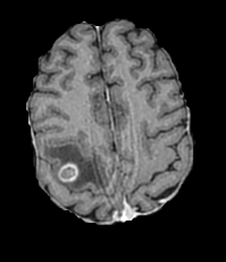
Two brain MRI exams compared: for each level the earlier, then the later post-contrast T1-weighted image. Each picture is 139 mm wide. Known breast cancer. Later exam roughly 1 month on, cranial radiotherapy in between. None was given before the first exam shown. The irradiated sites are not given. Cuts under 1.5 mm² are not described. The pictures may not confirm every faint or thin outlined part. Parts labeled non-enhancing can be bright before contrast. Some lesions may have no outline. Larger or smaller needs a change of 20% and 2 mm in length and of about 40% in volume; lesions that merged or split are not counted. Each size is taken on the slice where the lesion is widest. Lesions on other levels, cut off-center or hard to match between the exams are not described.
Level 1, earlier: lesion in the right frontoparietal region, 16 mm.
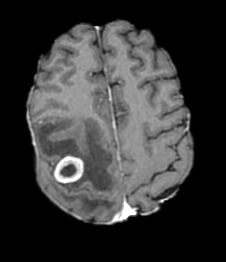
Level 1, later: the lesion in the right frontoparietal region increased from 16 to 21 mm (volume 1.4 to 3.5 mL).
Outlined metastases on the whole exam: one earlier, one now. Their volume is 3.5 mL, previously 1.4 mL. Among the lesions described: one larger.